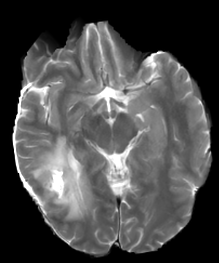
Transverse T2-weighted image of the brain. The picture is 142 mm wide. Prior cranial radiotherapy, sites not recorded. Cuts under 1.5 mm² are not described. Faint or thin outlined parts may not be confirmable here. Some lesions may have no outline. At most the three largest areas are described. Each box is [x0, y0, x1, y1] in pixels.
{"edema 1": "58 × 36 mm in the right temporal lobe; box [29, 134, 91, 221]"}